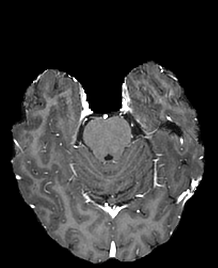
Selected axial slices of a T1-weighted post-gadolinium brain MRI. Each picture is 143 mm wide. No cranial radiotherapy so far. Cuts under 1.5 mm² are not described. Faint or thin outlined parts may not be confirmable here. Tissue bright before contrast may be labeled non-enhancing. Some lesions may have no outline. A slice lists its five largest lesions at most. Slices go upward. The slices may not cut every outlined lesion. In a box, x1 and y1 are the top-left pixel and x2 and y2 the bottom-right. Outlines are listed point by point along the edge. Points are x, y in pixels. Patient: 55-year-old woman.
Slice 1: No metastasis recorded here.
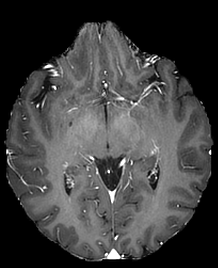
Slice 2: No lesion marked on this slice.
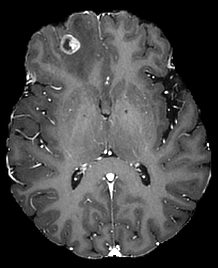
Slice 3: Metastasis in the right frontal lobe, 16 × 13 mm.
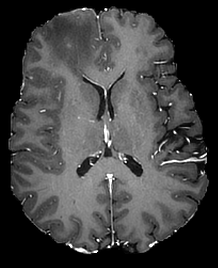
Slice 4: Faint lesion in the right frontal lobe, 3 mm, box x1=66 y1=44 x2=71 y2=48.
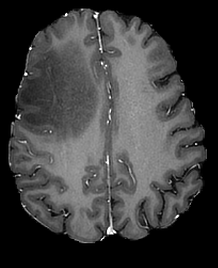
Slice 5: No lesion marked on this slice.
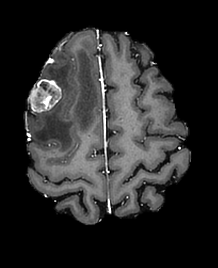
Slice 6: Metastasis in the right frontal lobe, 25 × 20 mm.
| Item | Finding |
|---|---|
| Metastases | 2, total 5.7 mL |
| Largest by volume | 25 × 20 mm in the right frontal lobe |